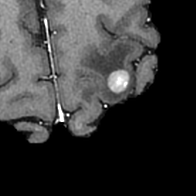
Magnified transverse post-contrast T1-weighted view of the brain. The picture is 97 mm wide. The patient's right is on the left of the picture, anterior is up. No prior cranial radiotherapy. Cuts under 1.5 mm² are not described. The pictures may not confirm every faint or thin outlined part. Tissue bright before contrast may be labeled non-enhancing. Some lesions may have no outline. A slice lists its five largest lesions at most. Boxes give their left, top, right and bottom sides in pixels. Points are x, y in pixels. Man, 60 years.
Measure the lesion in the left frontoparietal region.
About 13 × 11 mm.
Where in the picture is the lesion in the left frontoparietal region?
Box left=108, top=69, right=130, bottom=94.